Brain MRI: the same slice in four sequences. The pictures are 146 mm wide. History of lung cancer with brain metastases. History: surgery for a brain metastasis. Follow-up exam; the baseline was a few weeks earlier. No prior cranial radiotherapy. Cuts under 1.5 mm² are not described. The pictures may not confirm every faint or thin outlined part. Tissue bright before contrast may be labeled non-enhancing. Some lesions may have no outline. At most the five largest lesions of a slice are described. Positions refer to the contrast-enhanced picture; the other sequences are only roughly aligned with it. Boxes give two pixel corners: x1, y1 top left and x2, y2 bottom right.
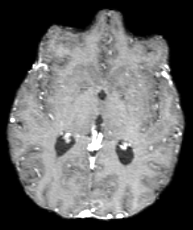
T1-weighted post-gadolinium image.
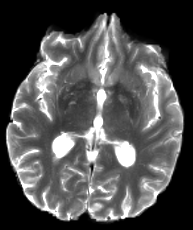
T2-weighted image.
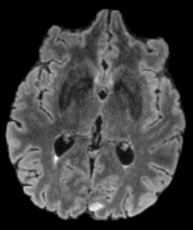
FLAIR image.
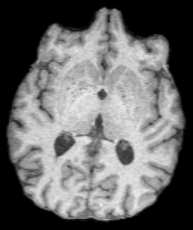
Unenhanced T1-weighted image.
- A centrally non-enhancing metastasis in the left occipital lobe measures 10 × 8 mm. A rim of enhancement surrounds a non-enhancing core. Edema of 5 × 3 mm is outlined next to it on this slice. Position: box x1=91 y1=200 x2=104 y2=211.